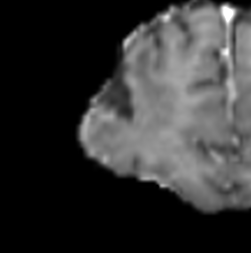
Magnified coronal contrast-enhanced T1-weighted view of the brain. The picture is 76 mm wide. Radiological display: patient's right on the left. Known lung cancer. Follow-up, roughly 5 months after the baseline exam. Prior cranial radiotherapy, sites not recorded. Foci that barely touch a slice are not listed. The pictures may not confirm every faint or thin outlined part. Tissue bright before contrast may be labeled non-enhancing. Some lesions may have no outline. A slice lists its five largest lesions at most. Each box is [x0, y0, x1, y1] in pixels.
There is a surgical cavity in the right frontal lobe, 23 × 12 mm on this slice. Position: box [95, 55, 134, 132].